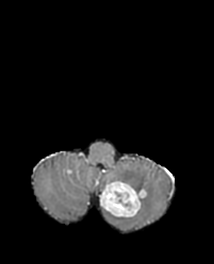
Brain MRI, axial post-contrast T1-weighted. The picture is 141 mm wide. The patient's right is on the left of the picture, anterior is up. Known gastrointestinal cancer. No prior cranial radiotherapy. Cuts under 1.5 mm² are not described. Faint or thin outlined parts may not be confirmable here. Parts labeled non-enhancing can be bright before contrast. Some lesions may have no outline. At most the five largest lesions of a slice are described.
This slice shows two metastases. There is an enhancing nodule in the right cerebellar hemisphere, measuring 4 mm. An enhancing lesion, 32 × 26 mm, lies in the left cerebellar hemisphere. It has a non-enhancing center.